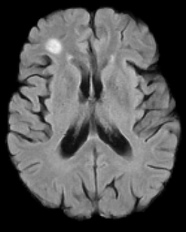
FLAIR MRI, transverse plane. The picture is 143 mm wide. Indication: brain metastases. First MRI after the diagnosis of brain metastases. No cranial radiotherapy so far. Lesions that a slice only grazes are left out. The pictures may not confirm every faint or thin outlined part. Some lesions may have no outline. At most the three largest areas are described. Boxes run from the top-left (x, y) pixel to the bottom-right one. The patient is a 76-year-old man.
An area of bright signal 14 × 12 mm across, in keeping with edema, touches no outlined lesion on this slice. Extent of the bright signal: box (44, 39) to (62, 55).